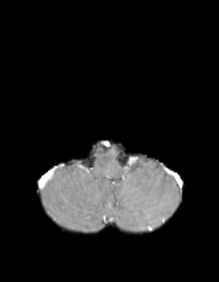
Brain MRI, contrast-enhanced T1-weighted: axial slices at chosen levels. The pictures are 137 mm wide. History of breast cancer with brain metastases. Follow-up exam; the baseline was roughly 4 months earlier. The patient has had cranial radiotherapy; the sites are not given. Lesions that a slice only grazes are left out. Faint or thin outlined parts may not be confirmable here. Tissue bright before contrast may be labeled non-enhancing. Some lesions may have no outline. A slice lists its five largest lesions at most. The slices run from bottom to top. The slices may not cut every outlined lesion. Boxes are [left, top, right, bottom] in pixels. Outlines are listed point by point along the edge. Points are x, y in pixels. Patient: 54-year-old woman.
Slice 1: No metastasis recorded here.
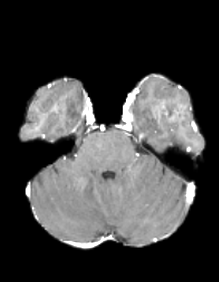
Slice 2: No metastasis is outlined at this level.
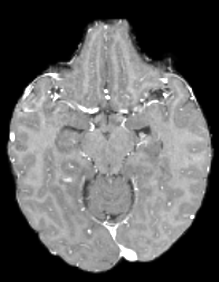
Slice 3: No metastasis recorded here.
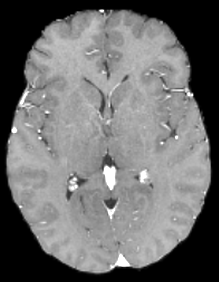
Slice 4: No lesion marked on this slice.
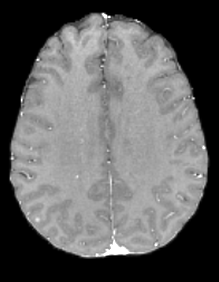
Slice 5: Enhancing lesion in the right parietal lobe, 4 mm.
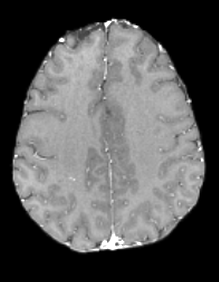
Slice 6: No metastasis is outlined at this level.
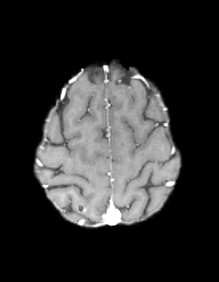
Slice 7: Lesion in the right parietal lobe, 8 × 5 mm, box [77, 205, 88, 212].
{"metastases": "2, total 0.11 mL", "largest by volume": "8 × 5 mm in the right parietal lobe"}